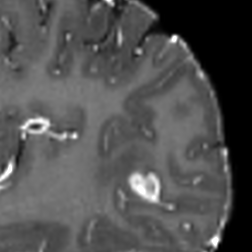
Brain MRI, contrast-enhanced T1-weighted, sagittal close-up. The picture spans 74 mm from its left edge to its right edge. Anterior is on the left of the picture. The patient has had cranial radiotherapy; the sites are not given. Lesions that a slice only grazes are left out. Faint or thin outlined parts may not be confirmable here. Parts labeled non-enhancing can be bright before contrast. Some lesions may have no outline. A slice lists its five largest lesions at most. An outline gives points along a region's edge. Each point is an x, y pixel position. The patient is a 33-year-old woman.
A metastatic lesion, 12 × 9 mm, lies in the left cerebral hemisphere. Location in the picture: outline 137,167 142,167 146,174 155,172 160,175 162,196 159,203 144,203 129,188 129,174.